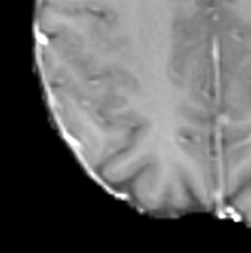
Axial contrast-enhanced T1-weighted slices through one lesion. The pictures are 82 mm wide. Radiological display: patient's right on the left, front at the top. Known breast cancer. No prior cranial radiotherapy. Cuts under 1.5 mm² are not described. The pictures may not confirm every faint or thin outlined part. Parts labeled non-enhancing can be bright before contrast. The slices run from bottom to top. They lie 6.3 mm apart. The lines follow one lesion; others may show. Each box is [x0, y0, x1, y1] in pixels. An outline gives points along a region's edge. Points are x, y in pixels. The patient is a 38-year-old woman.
Slice 1: the lesion has no outline here.
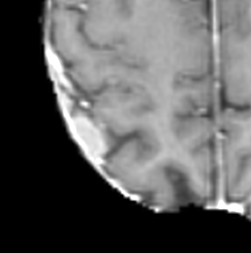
Slice 2: 28 mm long and up to 9 mm thick, outline 61,93 70,96 72,100 70,112 73,116 81,112 89,121 98,124 102,130 102,136 106,139 109,150 102,156 106,164 97,169 70,136 63,112 57,106 57,97.
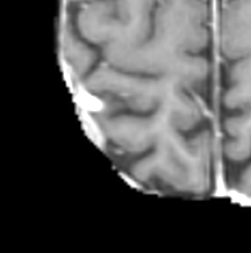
Slice 3: 15 mm long and up to 5 mm thick, outline 76,108 91,111 94,122 98,124 102,136 107,141 106,145 98,147 85,136 78,117 74,114.
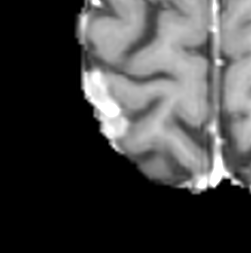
Slice 4: 25 mm long and up to 8 mm thick, outline 94,68 99,68 102,72 101,80 106,83 111,101 102,105 100,112 103,115 121,115 128,122 128,129 111,143 100,132 100,124 93,115 93,108 86,101 85,92 81,89 81,75 90,74.
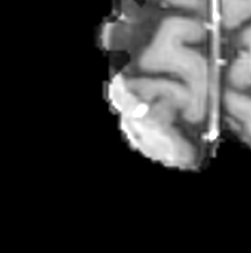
Slice 5: 38 mm long and up to 10 mm thick, outline 118,72 124,76 124,87 143,104 135,108 134,114 137,117 154,115 152,120 156,126 183,147 191,158 187,165 160,164 156,158 150,158 130,142 128,135 121,129 121,113 108,98 108,85.
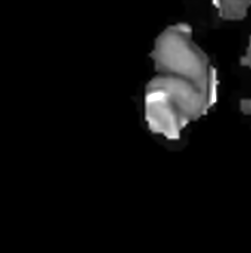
Slice 6: 17 × 9 mm, box [145, 96, 178, 139].
Findings: The images show a sheet-like enhancing lesion over the right frontoparietal region. It extends over 38 mm in the axial plane and 32 mm in height; volume 4.7 mL.